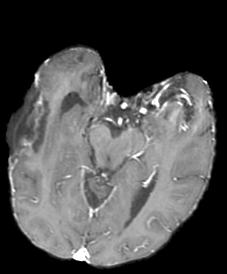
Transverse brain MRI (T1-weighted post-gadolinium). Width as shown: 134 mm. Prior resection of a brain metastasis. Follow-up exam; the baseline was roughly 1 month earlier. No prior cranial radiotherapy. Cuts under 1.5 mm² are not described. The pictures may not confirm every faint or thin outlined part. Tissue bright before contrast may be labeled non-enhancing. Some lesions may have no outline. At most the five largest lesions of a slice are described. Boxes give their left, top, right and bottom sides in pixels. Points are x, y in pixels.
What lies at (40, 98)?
Enhancing tissue at the cavity margin, 8 × 4 mm, lies in the right temporal lobe.
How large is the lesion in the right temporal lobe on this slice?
About 8 × 4 mm.
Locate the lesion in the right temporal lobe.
Box left=36, top=93, right=43, bottom=106.